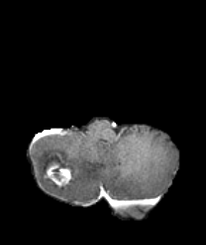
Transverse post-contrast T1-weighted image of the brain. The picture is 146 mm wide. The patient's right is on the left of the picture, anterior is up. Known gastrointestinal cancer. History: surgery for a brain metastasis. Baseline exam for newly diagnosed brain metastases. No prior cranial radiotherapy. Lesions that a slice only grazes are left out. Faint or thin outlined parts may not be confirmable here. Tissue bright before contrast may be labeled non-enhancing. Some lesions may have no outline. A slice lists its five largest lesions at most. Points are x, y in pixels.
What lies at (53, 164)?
In the right cerebellar hemisphere there is enhancing tissue at the cavity margin, 18 × 12 mm in two parts.